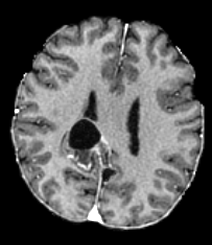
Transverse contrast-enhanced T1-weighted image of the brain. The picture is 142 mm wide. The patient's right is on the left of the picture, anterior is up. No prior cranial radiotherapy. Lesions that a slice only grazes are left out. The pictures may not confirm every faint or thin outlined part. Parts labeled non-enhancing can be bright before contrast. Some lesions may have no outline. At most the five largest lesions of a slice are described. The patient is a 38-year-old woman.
- A resection cavity of 32 × 26 mm lies in the right cerebral hemisphere.
- There is enhancement along the surgical cavity in the right parieto-occipital region, measuring 18 × 11 mm in three parts.